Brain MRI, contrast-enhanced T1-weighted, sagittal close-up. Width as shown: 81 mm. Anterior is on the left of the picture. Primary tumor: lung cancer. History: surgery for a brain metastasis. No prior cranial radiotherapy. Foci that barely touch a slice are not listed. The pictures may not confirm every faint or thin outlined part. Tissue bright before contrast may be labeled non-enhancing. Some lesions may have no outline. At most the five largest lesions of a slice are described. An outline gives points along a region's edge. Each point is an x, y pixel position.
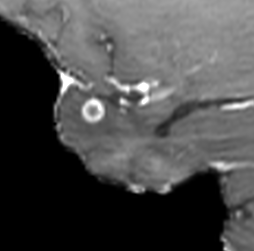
{"lesion 1": "enhancing metastasis in the right temporal lobe, 8 × 8 mm, non-enhancing center; outline 89,98 97,98 105,104 105,117 97,123 83,120 83,104"}